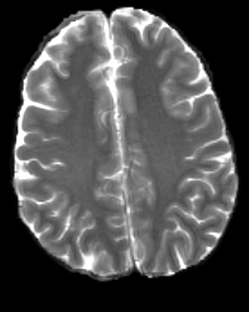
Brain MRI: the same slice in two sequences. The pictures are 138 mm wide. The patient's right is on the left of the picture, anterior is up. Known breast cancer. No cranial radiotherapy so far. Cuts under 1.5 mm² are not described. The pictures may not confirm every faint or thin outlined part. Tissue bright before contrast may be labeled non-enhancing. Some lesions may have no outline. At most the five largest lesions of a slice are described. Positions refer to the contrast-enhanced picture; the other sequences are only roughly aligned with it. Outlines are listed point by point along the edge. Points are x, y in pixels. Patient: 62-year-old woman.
T2-weighted image.
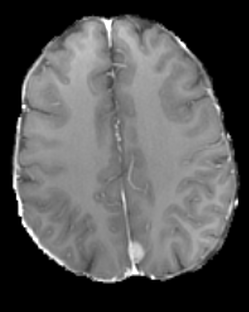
Contrast-enhanced T1-weighted image.
There is a plaque-like enhancing deposit over the right cerebral hemisphere, measuring 141 mm from end to end in three parts. Position: parts at (33, 70) and outline 85,273 88,274 91,274 91,276 87,276 87,275 and (95, 278). A sheet-like enhancing lesion, 61 mm long and up to 4 mm thick, lies over the left frontal region. It is faint on this slice. Position: outline 156,24 165,29 171,30 201,63 210,81 215,99 218,100 218,105 221,108 220,114 217,115 214,111 212,104 213,102 209,99 210,94 204,90 204,77 200,73 200,68 184,53 178,43 172,41 162,30 157,28.